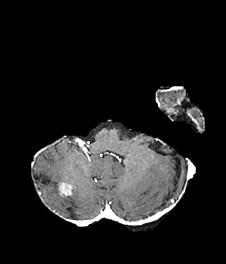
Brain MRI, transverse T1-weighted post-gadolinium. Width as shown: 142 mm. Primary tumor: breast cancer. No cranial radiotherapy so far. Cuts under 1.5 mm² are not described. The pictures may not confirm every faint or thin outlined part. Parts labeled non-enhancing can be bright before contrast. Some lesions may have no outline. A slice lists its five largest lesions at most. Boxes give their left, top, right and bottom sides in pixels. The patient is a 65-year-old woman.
Findings: There is an enhancing lesion in the right cerebellar hemisphere, measuring 12 × 11 mm. Location in the picture: box left=58, top=181, right=73, bottom=198.
Impression: Enhancing lesion in the right cerebellar hemisphere.